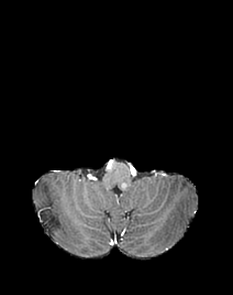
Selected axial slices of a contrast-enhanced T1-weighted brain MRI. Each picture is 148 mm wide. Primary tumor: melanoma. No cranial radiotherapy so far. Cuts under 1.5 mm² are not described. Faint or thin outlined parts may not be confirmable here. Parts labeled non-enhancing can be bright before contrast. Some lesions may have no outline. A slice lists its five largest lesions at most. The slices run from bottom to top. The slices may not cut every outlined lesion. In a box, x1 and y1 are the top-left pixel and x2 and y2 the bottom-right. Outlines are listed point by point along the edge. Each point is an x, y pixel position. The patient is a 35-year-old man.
Slice 1: Enhancing lesion in the posterior fossa, near the midline, 5 × 4 mm, (123, 185).
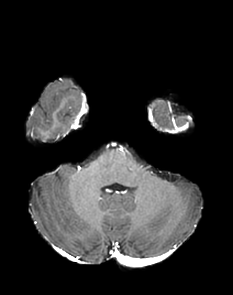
Slice 2: No metastasis is outlined at this level.
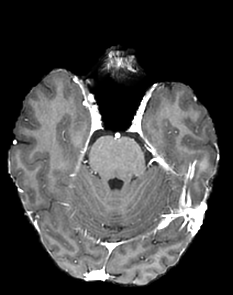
Slice 3: No metastasis recorded here.
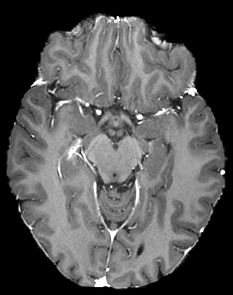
Slice 4: No metastasis is outlined at this level.
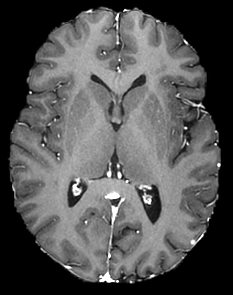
Slice 5: Enhancing nodule in the left cerebral hemisphere, 4 mm, (192, 242).
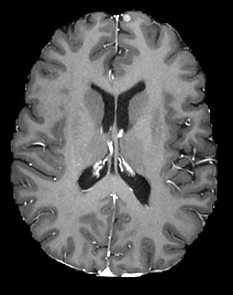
Slice 6: Enhancing metastasis in the left frontal lobe, 5 × 5 mm, (126, 17).
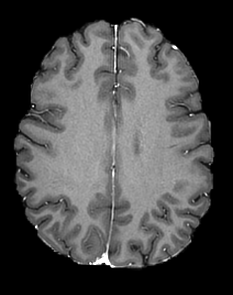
Slice 7: Lesion in the right frontoparietal region, 14 × 7 mm, (61, 176).
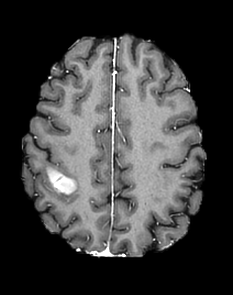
Slice 8: Metastatic lesion in the right frontoparietal region, 26 × 13 mm, (67, 187).
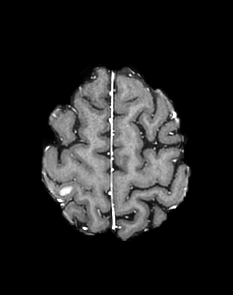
Slice 9: Lesion in the right frontoparietal region, 6 × 4 mm, (67, 190).
{"metastases": "4, total 4.4 mL", "largest by volume": "26 × 13 mm in the right frontoparietal region", "compartments": "3 supratentorial, 1 infratentorial"}